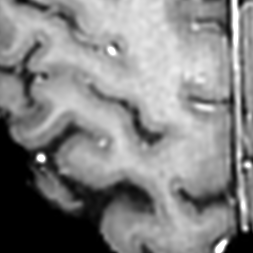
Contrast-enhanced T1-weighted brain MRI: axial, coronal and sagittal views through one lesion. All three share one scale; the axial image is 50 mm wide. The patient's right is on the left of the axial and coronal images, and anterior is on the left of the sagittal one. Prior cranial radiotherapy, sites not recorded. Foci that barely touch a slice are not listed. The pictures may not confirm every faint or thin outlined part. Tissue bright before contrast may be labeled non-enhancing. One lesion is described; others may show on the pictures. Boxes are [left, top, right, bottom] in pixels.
Axial: 4 mm, box [195, 63, 205, 83].
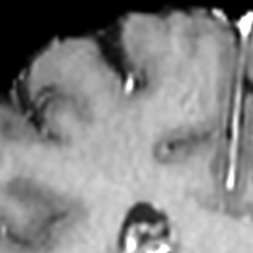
Coronal: 4 mm, faint, box [188, 91, 199, 109].
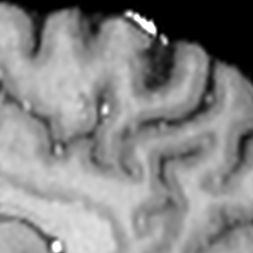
Sagittal: 4 mm, faint, box [69, 90, 81, 111].
There is a metastasis in the right frontoparietal region. Overall size: 4 mm axially, 6 mm craniocaudally; volume 0.02 mL.